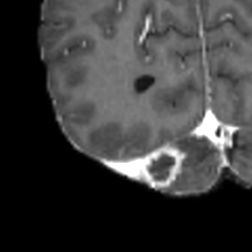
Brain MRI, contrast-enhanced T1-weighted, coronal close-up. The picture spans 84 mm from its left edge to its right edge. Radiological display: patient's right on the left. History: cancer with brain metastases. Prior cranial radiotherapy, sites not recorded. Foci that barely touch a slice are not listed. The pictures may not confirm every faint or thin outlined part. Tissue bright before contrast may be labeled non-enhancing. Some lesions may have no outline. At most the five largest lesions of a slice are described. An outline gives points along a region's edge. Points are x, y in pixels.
An enhancing metastasis in the right cerebellar hemisphere measures 18 × 14 mm. It is ring-enhancing. Position: outline 163,144 179,144 188,155 176,180 167,188 155,188 142,179 140,159.